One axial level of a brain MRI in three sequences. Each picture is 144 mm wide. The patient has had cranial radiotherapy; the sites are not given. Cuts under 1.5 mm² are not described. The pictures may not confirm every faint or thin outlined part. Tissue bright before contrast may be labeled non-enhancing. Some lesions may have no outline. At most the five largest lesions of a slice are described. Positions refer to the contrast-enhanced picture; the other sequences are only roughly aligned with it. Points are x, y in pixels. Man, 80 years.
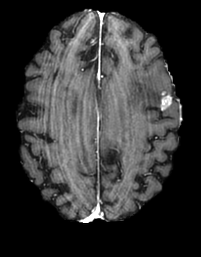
Contrast-enhanced T1-weighted image.
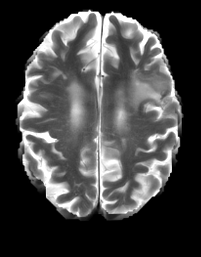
T2-weighted image.
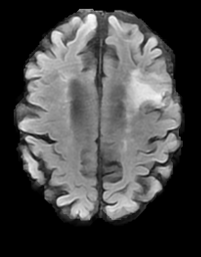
T2 FLAIR image.
There is a sheet-like enhancing lesion over the left frontal region, measuring 46 mm from end to end in three parts. It is partly non-enhancing. Bright T2/FLAIR signal (edema or treatment change) of 33 × 28 mm is outlined beside it. Position: parts at (166, 101) and (169, 73) and (179, 105).